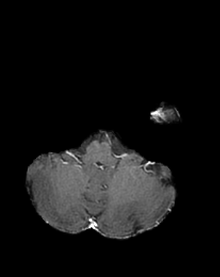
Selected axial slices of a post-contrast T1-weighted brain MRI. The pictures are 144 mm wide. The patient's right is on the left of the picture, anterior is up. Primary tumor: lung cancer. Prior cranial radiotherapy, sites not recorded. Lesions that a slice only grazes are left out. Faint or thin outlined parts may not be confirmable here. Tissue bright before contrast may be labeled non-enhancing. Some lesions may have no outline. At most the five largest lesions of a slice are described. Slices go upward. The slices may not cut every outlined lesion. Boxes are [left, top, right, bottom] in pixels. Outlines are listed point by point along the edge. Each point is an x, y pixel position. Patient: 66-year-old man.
Slice 1: No lesion marked on this slice.
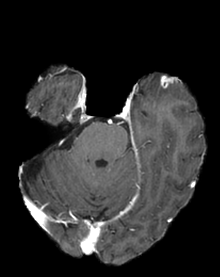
Slice 2: Enhancing lesion in the left temporal lobe, 11 × 10 mm.
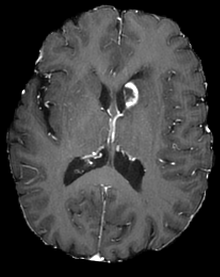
Slice 3: Metastatic lesion in the left deep gray matter, 19 × 11 mm.
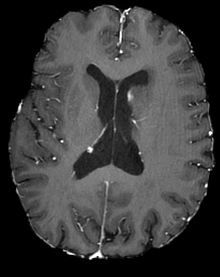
Slice 4: Metastatic lesion in the left deep gray matter, 7 × 4 mm.
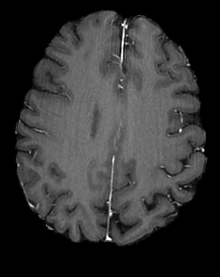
Slice 5: No metastasis recorded here.
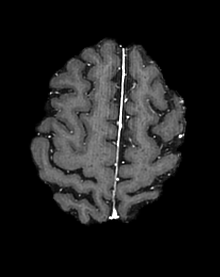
Slice 6: No metastasis is outlined at this level.
Two metastases are outlined on this exam, with a total volume of 2.2 mL. The largest by volume lies in the left deep gray matter and measures 19 × 11 mm.